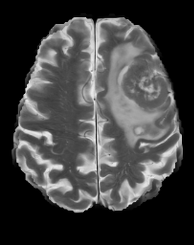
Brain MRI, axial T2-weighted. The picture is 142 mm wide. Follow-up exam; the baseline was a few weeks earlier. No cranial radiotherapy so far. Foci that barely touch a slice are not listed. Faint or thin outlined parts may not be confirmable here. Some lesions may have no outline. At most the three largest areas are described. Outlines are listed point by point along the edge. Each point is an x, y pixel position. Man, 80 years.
Findings: Edema of 81 × 49 mm surrounds a 42 × 39 mm lesion in the left frontal lobe. Extent of the bright signal: outline 130,37 143,43 145,47 143,57 130,59 120,67 118,75 120,90 134,103 147,110 154,109 164,101 168,93 171,94 170,104 158,120 159,122 170,123 169,132 158,139 142,138 134,148 127,143 123,129 117,124 104,99 107,89 110,49 114,43.
Impression: Perilesional edema.